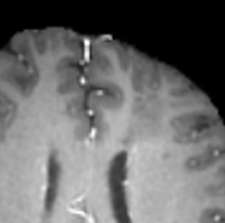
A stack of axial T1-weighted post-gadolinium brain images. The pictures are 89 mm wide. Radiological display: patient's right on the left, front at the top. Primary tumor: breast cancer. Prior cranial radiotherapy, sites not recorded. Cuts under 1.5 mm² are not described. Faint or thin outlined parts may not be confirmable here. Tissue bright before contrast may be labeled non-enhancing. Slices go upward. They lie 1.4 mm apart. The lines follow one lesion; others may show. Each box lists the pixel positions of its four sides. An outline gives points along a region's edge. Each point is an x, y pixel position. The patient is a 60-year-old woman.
Slice 1: the lesion has no outline here.
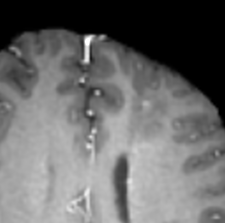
Slice 2: 3 mm, faint, box left=143, top=100, right=150, bottom=107.
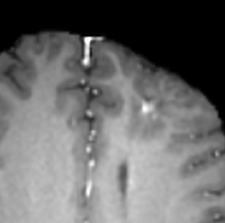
Slice 3: 9 × 7 mm, outline (145, 100) (155, 106) (156, 119) (152, 120) (150, 114) (149, 119) (144, 120) (139, 114) (139, 103).
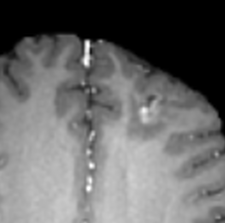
Slice 4: 10 × 9 mm, outline (153, 102) (157, 111) (155, 123) (139, 123) (138, 107) (143, 103) (150, 105).
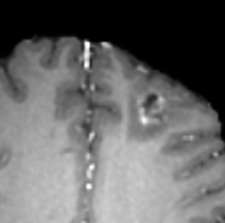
Slice 5: 11 × 6 mm, outline (139, 106) (143, 106) (152, 118) (160, 118) (161, 122) (147, 125) (139, 123) (137, 118).
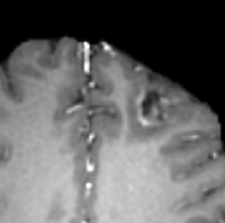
Slice 6: 6 × 4 mm, outline (138, 113) (142, 113) (143, 116) (148, 119) (149, 125) (139, 123) (137, 118).
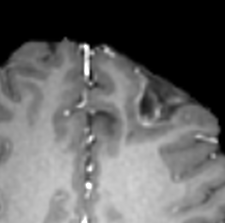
Slice 7: 4 mm, box left=139, top=120, right=149, bottom=125.
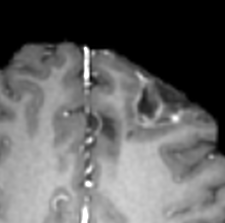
Slice 8: 2 mm, box left=145, top=123, right=151, bottom=125.
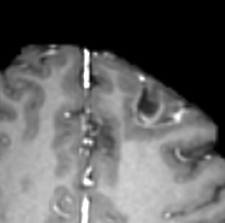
Slice 9: 2 mm, box left=146, top=121, right=151, bottom=125.
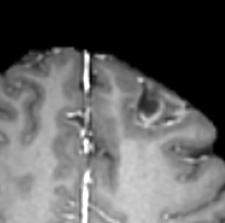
Slice 10: 2 mm, box left=146, top=121, right=150, bottom=125.
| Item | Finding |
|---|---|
| Lesion | enhancement along the surgical cavity in the left frontal lobe |
| Size | 11 mm in the axial plane and 12 mm in height, 0.20 mL |